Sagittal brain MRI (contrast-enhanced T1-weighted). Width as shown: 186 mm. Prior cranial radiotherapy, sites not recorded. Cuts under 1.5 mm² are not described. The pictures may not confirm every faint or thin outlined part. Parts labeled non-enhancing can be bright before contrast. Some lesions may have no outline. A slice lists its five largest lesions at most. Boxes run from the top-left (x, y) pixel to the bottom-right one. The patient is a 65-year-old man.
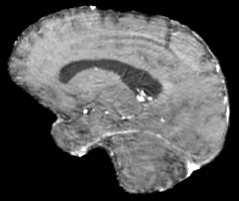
A resection cavity of 18 × 13 mm lies in the right cerebellar hemisphere. Position: box (159, 162) to (178, 183). Enhancing tissue at the cavity margin, 20 × 16 mm in five parts, lies in the right cerebellar hemisphere. Its enhancement is faint at this level. Position: largest parts at box (163, 162) to (169, 169) and box (165, 177) to (173, 186) and box (174, 169) to (180, 175).